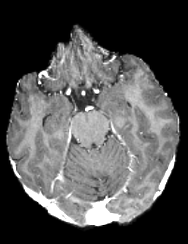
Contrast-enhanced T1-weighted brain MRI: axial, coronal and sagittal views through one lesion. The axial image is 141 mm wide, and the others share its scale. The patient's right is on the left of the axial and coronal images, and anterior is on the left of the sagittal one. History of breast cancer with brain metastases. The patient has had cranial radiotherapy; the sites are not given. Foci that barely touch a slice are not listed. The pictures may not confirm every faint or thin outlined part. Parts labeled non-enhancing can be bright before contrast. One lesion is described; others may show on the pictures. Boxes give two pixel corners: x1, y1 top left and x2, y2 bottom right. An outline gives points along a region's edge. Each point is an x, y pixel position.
Axial: 6 × 5 mm, faint, outline 59,185 61,185 62,187 63,187 65,185 66,188 65,188 64,190 60,190 60,188.
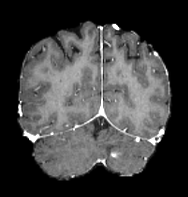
Coronal: 5 mm, faint, box x1=60 y1=132 x2=66 y2=135.
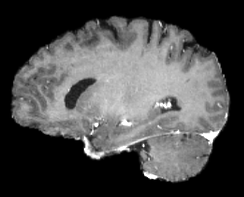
Sagittal: 4 mm, faint, box x1=185 y1=132 x2=190 y2=135.
Findings: The images show enhancing tissue at the cavity margin near the tentorium on the right. It extends over 6 mm in the axial plane and 2 mm in height; volume 0.02 mL.